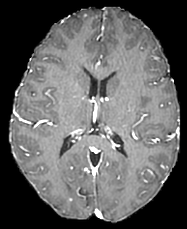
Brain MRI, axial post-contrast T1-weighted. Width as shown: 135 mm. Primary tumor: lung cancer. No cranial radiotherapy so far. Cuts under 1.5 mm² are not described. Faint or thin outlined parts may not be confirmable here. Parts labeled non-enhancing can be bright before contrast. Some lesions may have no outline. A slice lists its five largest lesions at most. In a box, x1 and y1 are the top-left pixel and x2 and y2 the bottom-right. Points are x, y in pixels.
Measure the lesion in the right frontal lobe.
About 4 mm.
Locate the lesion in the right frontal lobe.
Box x1=83 y1=13 x2=88 y2=17.